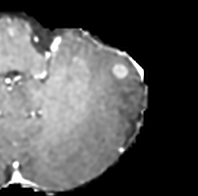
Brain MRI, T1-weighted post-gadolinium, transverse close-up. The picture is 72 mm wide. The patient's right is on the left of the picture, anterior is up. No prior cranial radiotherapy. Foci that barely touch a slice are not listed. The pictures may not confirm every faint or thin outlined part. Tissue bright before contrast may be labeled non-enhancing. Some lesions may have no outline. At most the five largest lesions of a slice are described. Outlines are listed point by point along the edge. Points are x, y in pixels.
Findings: There is an enhancing nodule in the left cerebellar hemisphere, measuring 7 × 6 mm. Position: outline (117, 63) (128, 65) (128, 76) (124, 80) (119, 80) (113, 74) (113, 65).
Impression: Enhancing nodule in the left cerebellar hemisphere.